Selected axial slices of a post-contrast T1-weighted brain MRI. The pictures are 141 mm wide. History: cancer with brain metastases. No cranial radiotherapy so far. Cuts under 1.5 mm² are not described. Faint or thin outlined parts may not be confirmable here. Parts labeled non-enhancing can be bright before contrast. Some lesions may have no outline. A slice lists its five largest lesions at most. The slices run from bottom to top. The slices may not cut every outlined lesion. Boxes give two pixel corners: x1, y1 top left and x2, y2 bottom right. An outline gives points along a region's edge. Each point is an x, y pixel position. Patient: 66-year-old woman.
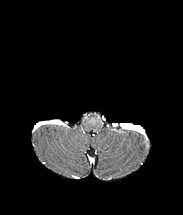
Slice 1: No lesion marked on this slice.
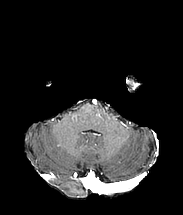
Slice 2: Enhancing nodule in the right cerebellar hemisphere, 4 mm, box x1=56 y1=144 x2=61 y2=147.
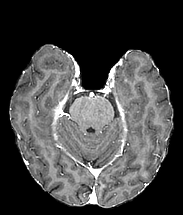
Slice 3: No lesion marked on this slice.
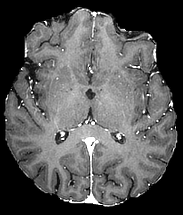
Slice 4: No metastasis is outlined at this level.
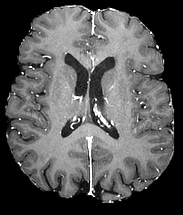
Slice 5: No metastasis recorded here.
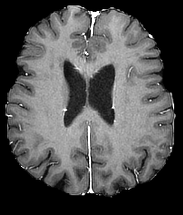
Slice 6: No metastasis recorded here.
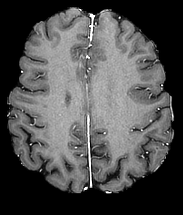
Slice 7: Enhancing lesion in the left frontoparietal region, 2 mm, box x1=150 y1=119 x2=152 y2=122.
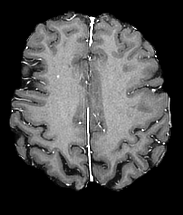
Slice 8: Metastasis in the right frontal lobe, 4 mm, box x1=56 y1=74 x2=60 y2=79.
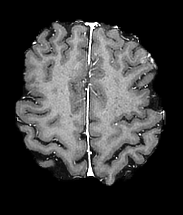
Slice 9: Enhancing metastasis in the left frontoparietal region, 2 mm, box x1=115 y1=123 x2=118 y2=125.
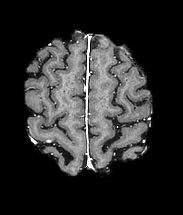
Slice 10: Enhancing lesion in the right frontoparietal region, 5 mm, box x1=46 y1=140 x2=52 y2=143.
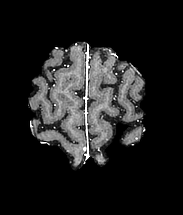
Slice 11: Metastasis in the right frontoparietal region, 2 mm, box x1=67 y1=150 x2=69 y2=152; enhancing nodule in the paramedian frontoparietal region, 4 mm, box x1=83 y1=146 x2=86 y2=151; enhancing metastasis in the left frontoparietal region, 3 mm, box x1=106 y1=138 x2=109 y2=141; enhancing lesion in the left frontoparietal region, 2 mm, box x1=135 y1=138 x2=138 y2=140.
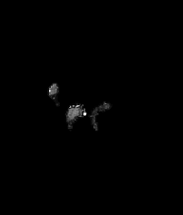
Slice 12: Enhancing metastasis in the right frontal region, 2 mm, box x1=49 y1=90 x2=51 y2=92.
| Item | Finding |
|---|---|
| Metastases on these slices | 10 |
| Largest by volume | 5 mm in the right frontoparietal region |